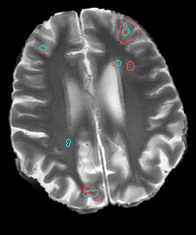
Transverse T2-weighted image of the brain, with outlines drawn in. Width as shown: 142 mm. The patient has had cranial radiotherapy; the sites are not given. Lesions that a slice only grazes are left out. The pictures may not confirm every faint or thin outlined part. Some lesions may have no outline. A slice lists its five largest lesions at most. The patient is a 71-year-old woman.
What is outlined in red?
T2-bright signal (edema or treatment change), covering 1.9 cm² of this slice.
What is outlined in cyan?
In the right frontal lobe there is a lesion, 5 mm. A lesion, 5 mm, lies in the right frontoparietal region. In the right parietal lobe there is a lesion, 10 × 5 mm. In the left fronto-insular region there is a lesion, 4 mm. A metastasis in the left frontal lobe measures 9 × 4 mm in two parts.